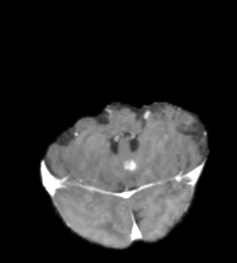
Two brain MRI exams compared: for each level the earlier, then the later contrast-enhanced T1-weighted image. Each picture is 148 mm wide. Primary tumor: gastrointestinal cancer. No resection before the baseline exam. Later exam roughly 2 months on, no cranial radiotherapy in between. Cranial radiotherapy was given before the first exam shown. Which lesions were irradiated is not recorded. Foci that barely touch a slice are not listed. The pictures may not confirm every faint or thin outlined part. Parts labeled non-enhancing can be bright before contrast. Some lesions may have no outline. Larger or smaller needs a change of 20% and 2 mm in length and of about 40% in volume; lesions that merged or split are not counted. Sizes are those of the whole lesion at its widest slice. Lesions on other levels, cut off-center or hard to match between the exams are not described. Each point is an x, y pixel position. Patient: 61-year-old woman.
Level 1, earlier: lesion in the cerebellum near the midline, 12 mm, (129, 165).
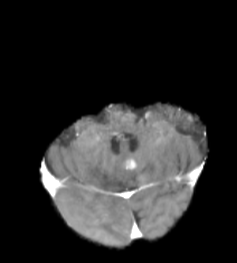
Level 1, later: the lesion in the cerebellum near the midline measures 11 mm, previously 12 mm (volume 0.33 to 0.32 mL), (129, 164).
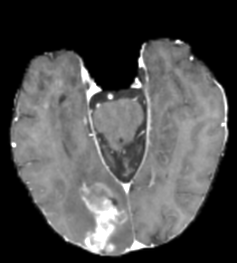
Level 2, earlier: lesion in the right parieto-occipital region, 48 mm, (98, 199).
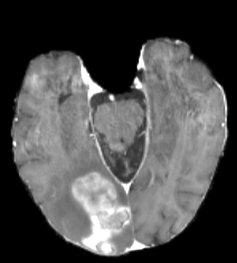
Level 2, later: the lesion in the right parieto-occipital region measures 54 mm, previously 48 mm (volume 12 to 22 mL), (96, 195).
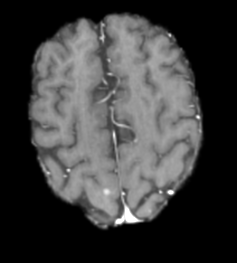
Level 3, earlier: lesion in the right frontoparietal region, 6 mm, (106, 191).
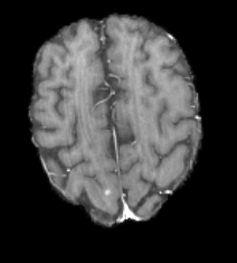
Level 3, later: the lesion in the right frontoparietal region measures 7 mm, previously 6 mm (volume 0.05 to 0.07 mL), (107, 192).
{"lesions described": 3}